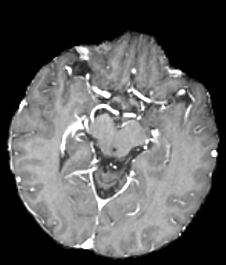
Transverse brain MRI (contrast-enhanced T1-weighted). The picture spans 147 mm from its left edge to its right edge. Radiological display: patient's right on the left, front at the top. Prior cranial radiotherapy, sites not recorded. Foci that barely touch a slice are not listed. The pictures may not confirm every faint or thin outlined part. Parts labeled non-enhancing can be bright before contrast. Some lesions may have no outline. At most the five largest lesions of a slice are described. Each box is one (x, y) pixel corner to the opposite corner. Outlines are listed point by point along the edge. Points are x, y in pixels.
Findings: A sheet-like enhancing lesion over the right temporal region measures 27 mm from end to end in two parts. Position: parts at outline 9,136 12,137 12,142 11,143 11,150 12,151 12,164 14,166 14,172 12,172 12,170 11,169 11,152 8,150 8,146 7,144 8,143 8,138 and box (9, 131) to (12, 135).
Impression: Thin, surface-based enhancing metastasis over the right temporal region.